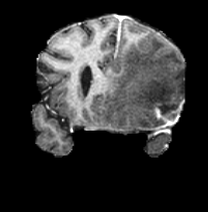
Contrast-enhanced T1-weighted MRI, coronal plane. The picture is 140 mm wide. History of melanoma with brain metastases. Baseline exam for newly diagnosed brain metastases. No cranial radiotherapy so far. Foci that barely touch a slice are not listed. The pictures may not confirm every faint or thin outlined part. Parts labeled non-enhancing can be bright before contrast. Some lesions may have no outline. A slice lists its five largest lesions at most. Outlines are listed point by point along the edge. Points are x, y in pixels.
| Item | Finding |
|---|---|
| Cavity | in the left frontal lobe, 15 × 14 mm; outline (160, 103) (179, 104) (180, 105) (179, 114) (173, 120) (169, 120) (166, 118) (161, 118) (163, 116) (159, 110) |
| Lesion 1 | enhancing tissue at the cavity margin in the left fronto-insular region, 12 × 5 mm in two parts; parts at outline (156, 108) (160, 109) (161, 114) (163, 115) (159, 121) (156, 120) and outline (157, 103) (159, 103) (160, 106) (157, 106) |